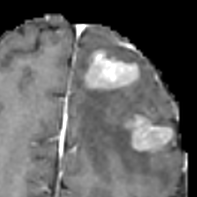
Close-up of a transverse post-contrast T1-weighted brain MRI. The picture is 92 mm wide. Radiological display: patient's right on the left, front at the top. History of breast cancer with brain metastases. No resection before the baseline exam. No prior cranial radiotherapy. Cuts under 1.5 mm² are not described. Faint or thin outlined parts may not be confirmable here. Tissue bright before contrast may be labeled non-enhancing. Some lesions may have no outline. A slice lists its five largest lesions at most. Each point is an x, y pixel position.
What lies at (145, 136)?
There is an enhancing mass in the left frontal lobe, measuring 25 × 18 mm.